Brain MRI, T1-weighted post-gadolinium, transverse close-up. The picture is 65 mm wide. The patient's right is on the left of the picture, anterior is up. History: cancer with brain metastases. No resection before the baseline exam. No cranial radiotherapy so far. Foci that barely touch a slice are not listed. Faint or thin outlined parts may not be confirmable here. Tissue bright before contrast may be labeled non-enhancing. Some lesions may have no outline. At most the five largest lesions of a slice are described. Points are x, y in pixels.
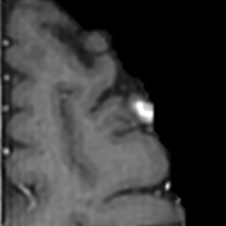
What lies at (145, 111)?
A metastasis, 7 × 5 mm, lies at the surface of the left frontal region.
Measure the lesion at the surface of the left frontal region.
About 7 × 5 mm.
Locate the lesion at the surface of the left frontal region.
(145, 111).